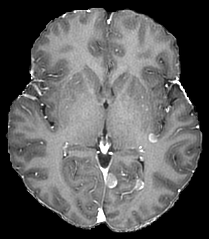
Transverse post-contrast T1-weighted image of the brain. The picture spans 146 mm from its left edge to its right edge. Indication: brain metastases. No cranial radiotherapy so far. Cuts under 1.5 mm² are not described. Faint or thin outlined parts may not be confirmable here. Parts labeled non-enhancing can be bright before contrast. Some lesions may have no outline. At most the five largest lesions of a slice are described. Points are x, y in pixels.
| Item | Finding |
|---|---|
| Lesions on this slice | 3 |
| Lesion 1 | enhancing nodule in the left parieto-occipital region, 11 × 9 mm; (111, 180) |
| Lesion 2 | enhancing lesion in the left parieto-occipital region, 9 × 7 mm; (139, 184) |
| Lesion 3 | enhancing nodule in the left cerebral hemisphere, 8 × 6 mm; (152, 138) |